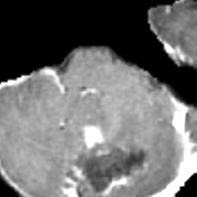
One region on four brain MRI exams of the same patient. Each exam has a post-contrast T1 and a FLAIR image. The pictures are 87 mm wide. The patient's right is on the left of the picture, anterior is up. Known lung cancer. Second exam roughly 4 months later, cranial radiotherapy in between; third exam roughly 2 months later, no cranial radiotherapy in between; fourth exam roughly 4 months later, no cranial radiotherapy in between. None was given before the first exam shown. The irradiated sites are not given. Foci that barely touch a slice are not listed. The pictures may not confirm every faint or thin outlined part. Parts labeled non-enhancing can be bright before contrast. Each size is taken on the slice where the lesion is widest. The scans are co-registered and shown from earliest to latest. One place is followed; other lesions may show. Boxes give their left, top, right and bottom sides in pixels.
First exam: 16 × 11 mm, 0.87 mL, parts at box left=82, top=125, right=108, bottom=150 and box left=96, top=150, right=108, bottom=155.
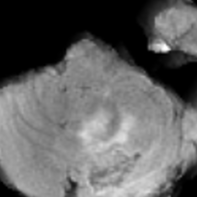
First exam, FLAIR: edema 45 × 34 mm at this level.
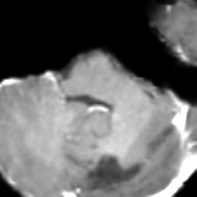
Second exam: no lesion outlined at this place.
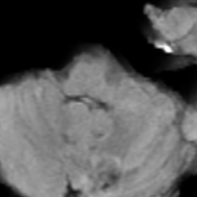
Second exam, FLAIR image.
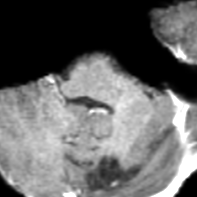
Third exam: no lesion outlined at this place.
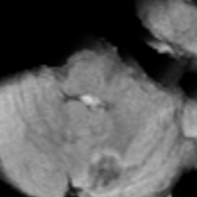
Third exam, FLAIR image.
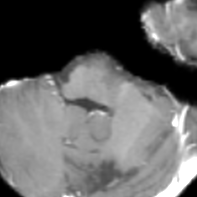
Fourth exam: no lesion outlined at this place.
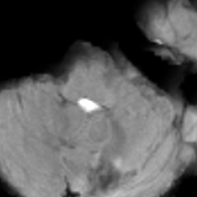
Fourth exam, FLAIR image.
{"lesion": "enhancement along the surgical cavity in the left medial cerebellum", "second exam": "has no outline now; it measured 16 mm", "third exam": "still has no outline", "fourth exam": "still has no outline"}